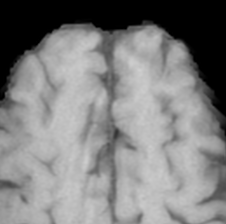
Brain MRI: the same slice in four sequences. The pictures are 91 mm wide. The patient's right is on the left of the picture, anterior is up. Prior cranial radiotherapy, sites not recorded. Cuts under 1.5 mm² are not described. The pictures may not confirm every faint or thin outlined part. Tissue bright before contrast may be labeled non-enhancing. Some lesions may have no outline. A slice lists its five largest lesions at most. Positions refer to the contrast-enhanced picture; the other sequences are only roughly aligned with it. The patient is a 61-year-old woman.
Pre-contrast T1-weighted image.
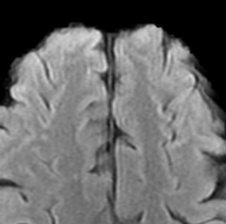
FLAIR image.
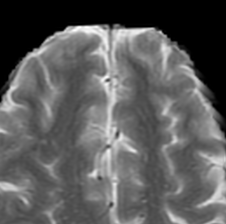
T2-weighted image.
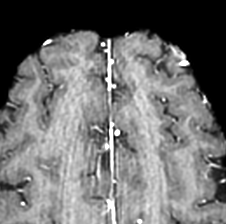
T1-weighted post-gadolinium image.
Findings: There is a metastatic lesion at the surface of the left frontal lobe, measuring 7 × 3 mm.
Impression: Enhancing lesion at the surface of the left frontal lobe.